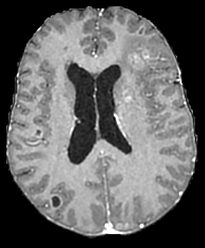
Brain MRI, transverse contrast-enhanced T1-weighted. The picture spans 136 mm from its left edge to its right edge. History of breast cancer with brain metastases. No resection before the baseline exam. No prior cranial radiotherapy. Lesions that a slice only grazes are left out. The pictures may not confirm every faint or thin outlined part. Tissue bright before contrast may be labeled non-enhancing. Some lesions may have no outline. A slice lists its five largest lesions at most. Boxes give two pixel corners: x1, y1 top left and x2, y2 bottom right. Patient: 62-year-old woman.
{"lesion 1": "enhancing nodule in the right parietal lobe, 7 × 7 mm, rim-enhancing; box x1=34 y1=128 x2=44 y2=138", "lesion 2": "poorly enhancing lesion in the right parietal lobe, 11 × 10 mm; box x1=49 y1=194 x2=63 y2=210", "lesion 3": "lesion in the left parieto-occipital region, 9 × 4 mm in two parts, faint; parts at box x1=116 y1=224 x2=122 y2=229 and box x1=124 y1=224 x2=129 y2=228", "lesion 4": "metastasis in the left subinsular region, 6 × 4 mm; box x1=124 y1=95 x2=132 y2=102", "lesion 5": "metastasis in the left frontal lobe, 11 × 6 mm; box x1=134 y1=53 x2=150 y2=62"}